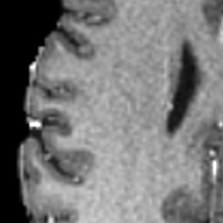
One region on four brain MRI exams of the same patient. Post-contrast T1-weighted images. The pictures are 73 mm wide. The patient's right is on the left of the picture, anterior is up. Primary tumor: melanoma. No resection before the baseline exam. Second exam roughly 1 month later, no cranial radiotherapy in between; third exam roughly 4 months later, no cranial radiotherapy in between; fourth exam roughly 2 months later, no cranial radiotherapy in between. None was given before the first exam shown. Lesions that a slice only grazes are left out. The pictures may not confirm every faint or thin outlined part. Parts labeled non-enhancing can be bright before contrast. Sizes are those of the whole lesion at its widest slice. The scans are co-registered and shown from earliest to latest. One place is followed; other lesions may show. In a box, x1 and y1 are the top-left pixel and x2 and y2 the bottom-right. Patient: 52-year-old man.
First exam: no lesion outlined at this place.
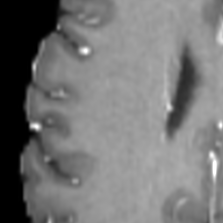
Second exam: 4 mm, 0.02 mL, box x1=81 y1=49 x2=92 y2=55.
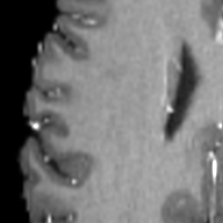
Third exam: no lesion outlined at this place.
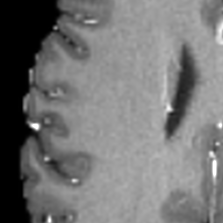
Fourth exam: no lesion outlined at this place.
{"lesion": "metastasis in the right frontal lobe", "second exam": "is new, measuring 4 mm", "third exam": "is not outlined any more (4 mm before)", "fourth exam": "still has no outline"}